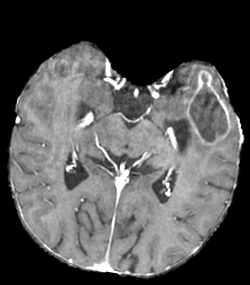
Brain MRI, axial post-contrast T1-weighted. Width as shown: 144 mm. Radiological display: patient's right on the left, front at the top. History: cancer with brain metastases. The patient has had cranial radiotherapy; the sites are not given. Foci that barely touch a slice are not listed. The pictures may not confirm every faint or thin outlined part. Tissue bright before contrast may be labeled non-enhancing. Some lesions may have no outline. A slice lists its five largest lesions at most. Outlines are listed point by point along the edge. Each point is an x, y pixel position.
{"lesion 1": "enhancing tissue at the cavity margin in the left temporal lobe, 45 × 26 mm, partly non-enhancing; outline (201, 68) (212, 73) (213, 84) (231, 112) (230, 134) (214, 148) (204, 144) (195, 135) (186, 117) (188, 101) (195, 94)"}